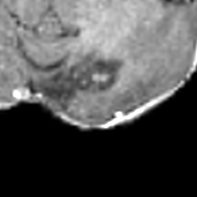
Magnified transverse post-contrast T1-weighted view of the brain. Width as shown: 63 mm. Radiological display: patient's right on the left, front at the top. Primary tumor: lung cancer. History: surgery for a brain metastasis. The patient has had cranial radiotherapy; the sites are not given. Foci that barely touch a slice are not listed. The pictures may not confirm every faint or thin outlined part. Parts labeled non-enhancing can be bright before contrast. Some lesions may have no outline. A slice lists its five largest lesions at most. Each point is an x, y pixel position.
Findings: A resection cavity of 15 × 10 mm lies in the left cerebellar hemisphere. Position: (110, 68). Enhancing tissue at the cavity margin, 5 mm, lies in the left cerebellar hemisphere. In the picture: (96, 77).
Impression: Enhancing tissue at the cavity margin in the left cerebellar hemisphere.